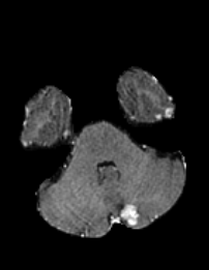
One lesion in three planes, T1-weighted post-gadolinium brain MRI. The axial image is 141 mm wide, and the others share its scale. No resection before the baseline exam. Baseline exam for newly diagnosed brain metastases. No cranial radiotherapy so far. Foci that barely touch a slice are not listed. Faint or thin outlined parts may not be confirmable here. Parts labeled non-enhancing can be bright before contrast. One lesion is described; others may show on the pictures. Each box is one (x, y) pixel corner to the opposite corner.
Axial: 16 × 13 mm, box (119, 204) to (139, 226).
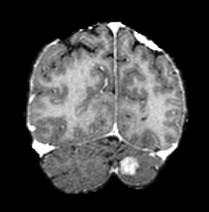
Coronal: 15 × 15 mm, box (119, 156) to (139, 176).
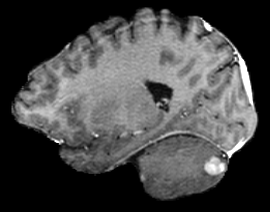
Sagittal: 15 × 13 mm, box (204, 156) to (226, 176).
There is a metastatic lesion in the left cerebellar hemisphere. It measures 16 × 13 mm in the axial plane and 13 mm in total height, with a volume of 1.2 mL.